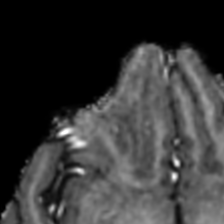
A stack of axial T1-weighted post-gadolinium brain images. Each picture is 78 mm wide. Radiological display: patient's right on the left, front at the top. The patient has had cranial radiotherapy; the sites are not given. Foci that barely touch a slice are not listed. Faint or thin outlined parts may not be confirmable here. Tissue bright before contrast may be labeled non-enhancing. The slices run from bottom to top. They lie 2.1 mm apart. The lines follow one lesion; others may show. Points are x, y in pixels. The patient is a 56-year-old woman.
Slice 1: the lesion has no outline here.
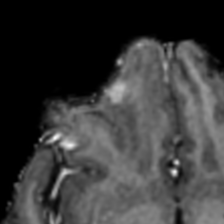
Slice 2: 8 × 6 mm, (117, 91).
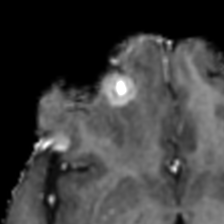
Slice 3: 13 × 12 mm, (117, 89).
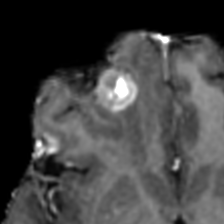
Slice 4: 17 × 16 mm, (115, 91).
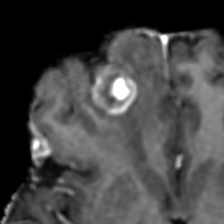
Slice 5: 19 × 17 mm, with a non-enhancing core, (114, 92).
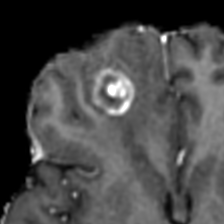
Slice 6: 19 × 16 mm, with a non-enhancing core, (112, 90).
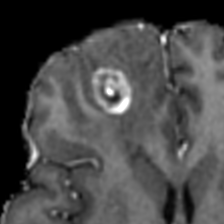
Slice 7: 18 × 14 mm, with a non-enhancing core, (111, 91).
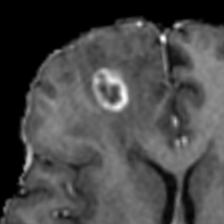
Slice 8: 18 × 13 mm, with a non-enhancing core, (112, 93).
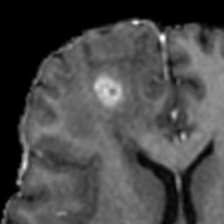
Slice 9: 14 × 11 mm, (108, 90).
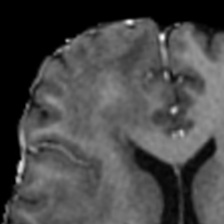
Slice 10: 4 mm, faint, (109, 91).
- There is an enhancing lesion in the right frontal lobe.
- It measures 19 × 17 mm in the axial plane and 19 mm in total height, with a volume of 2.6 mL.
- The non-enhancing core makes up 16% of its volume.